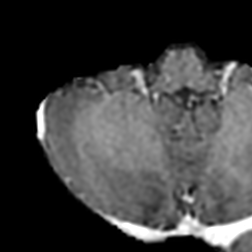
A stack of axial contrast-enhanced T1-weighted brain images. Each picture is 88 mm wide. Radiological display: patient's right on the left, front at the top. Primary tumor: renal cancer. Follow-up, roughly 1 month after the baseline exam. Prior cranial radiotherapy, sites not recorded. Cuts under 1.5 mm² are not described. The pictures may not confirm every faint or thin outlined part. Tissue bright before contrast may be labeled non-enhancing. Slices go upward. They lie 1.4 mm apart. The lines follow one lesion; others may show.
Slice 1: the lesion has no outline here.
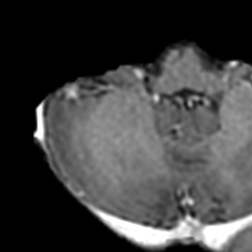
Slice 2: 2 mm.
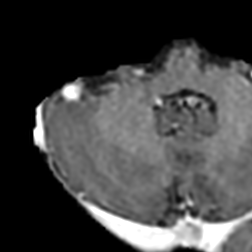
Slice 3: 9 × 8 mm.
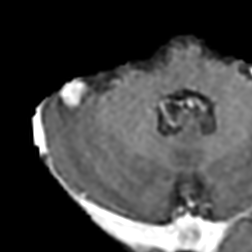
Slice 4: 10 × 9 mm.
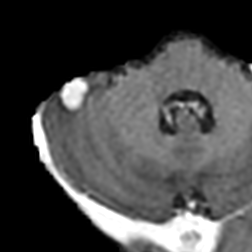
Slice 5: 12 × 10 mm.
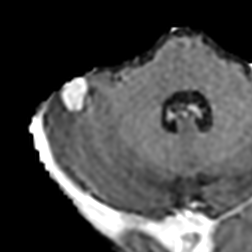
Slice 6: 13 × 10 mm.
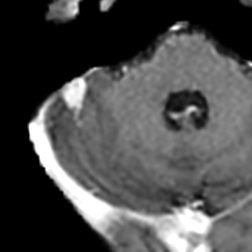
Slice 7: 12 × 9 mm.
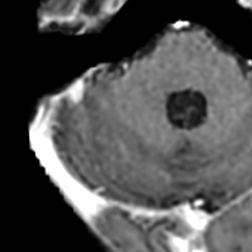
Slice 8: 9 × 6 mm.
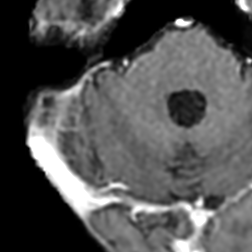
Slice 9: 3 mm.
There is an enhancing metastasis in the right cerebellar hemisphere. Overall size: 13 × 10 mm axially, 11 mm craniocaudally; volume 0.56 mL.